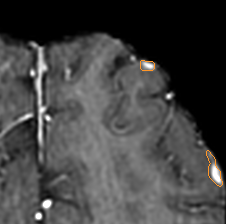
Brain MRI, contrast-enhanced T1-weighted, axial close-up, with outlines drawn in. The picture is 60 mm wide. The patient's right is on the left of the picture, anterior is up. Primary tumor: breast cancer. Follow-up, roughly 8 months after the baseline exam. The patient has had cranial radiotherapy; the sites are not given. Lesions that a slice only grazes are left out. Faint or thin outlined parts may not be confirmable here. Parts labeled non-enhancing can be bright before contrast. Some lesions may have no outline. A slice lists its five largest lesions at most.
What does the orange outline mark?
There is a metastasis at the surface of the left frontal lobe, measuring 4 mm. Over the left frontal region there is a sheet-like enhancing lesion, 10 mm long and up to 3 mm thick.